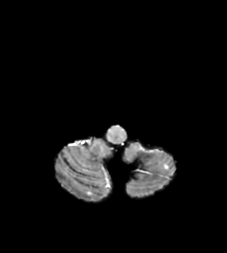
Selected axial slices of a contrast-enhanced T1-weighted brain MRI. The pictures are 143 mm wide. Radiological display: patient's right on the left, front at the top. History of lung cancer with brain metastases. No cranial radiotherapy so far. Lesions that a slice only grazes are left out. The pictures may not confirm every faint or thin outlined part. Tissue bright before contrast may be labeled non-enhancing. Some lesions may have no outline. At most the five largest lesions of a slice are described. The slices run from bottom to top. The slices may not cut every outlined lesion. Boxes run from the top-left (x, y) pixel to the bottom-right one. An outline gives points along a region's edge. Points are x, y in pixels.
Slice 1: Metastasis in the right cerebellar hemisphere, 4 mm, (89, 193); enhancing nodule in the left cerebellar hemisphere, 5 mm, (165, 165).
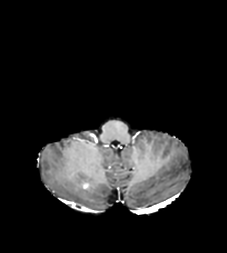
Slice 2: Enhancing metastasis in the right cerebellar hemisphere, 5 mm, (86, 186).
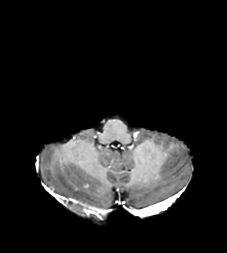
Slice 3: Enhancing lesion in the right cerebellar hemisphere, 3 mm, (76, 188); enhancing lesion in the right cerebellar hemisphere, 4 mm, (86, 186).
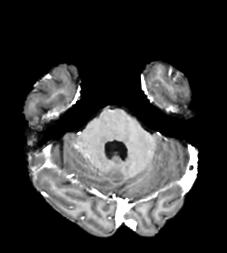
Slice 4: Metastasis in the right cerebellar hemisphere, 5 mm, (76, 146).
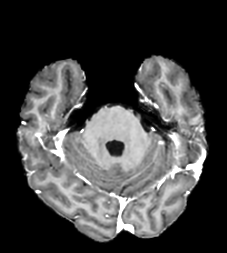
Slice 5: Enhancing nodule in the left cerebellar hemisphere, 5 mm, (160, 143).
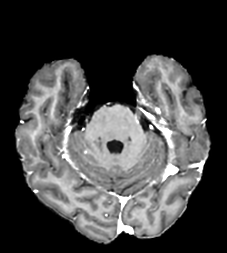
Slice 6: Enhancing lesion in the right cerebellar hemisphere, 4 mm, (85, 152); metastasis near the tentorium on the left, 4 mm, (149, 178); metastasis in the left cerebellar hemisphere, 2 mm, (161, 143).
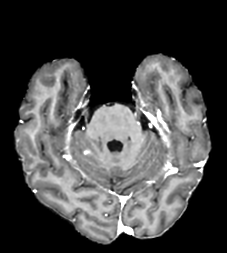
Slice 7: Metastasis in the right cerebellar hemisphere, 5 × 4 mm, (86, 152).
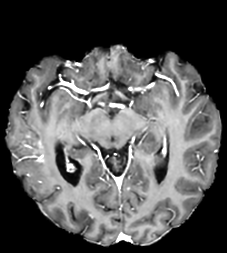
Slice 8: Enhancing metastasis in the right temporal lobe, 24 × 13 mm in seven parts, largest parts at (38, 132) and (39, 144) and (42, 160); enhancing nodule in the right occipital lobe, 4 mm, (90, 215); enhancing metastasis in the paramedian parieto-occipital region, 2 mm, (128, 188).
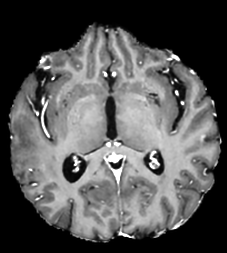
Slice 9: Enhancing lesion in the left temporal lobe, 5 × 3 mm, (203, 136).
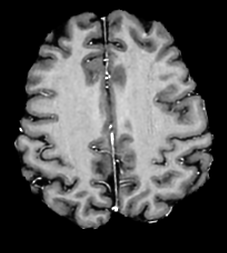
Slice 10: Metastasis in the left frontal lobe, 2 mm, (144, 34).
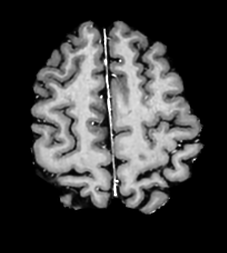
Slice 11: No metastasis recorded here.
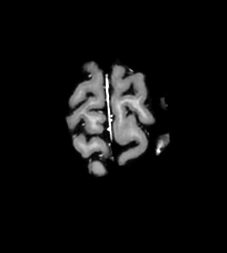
Slice 12: Enhancing metastasis at the surface of the left frontal region, 9 × 3 mm, (160, 146).
Findings: 14 metastases are outlined on this exam, with a total volume of 0.79 mL. The largest by volume lies in the right temporal lobe and measures 24 × 13 mm.
Impression: Multiple brain metastases.